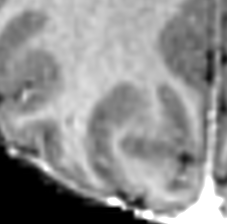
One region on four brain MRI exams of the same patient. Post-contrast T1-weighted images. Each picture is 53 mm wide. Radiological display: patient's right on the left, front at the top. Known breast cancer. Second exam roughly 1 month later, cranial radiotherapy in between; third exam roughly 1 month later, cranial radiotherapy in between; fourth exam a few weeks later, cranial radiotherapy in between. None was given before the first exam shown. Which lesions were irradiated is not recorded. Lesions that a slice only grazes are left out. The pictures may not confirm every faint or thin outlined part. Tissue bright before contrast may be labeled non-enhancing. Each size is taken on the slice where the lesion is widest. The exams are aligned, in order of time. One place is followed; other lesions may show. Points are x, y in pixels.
First exam: no lesion outlined at this place.
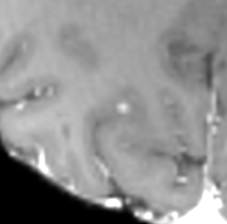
Second exam: 4 mm, 0.02 mL, (122, 108).
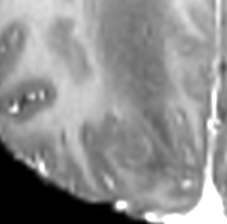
Third exam: no lesion outlined at this place.
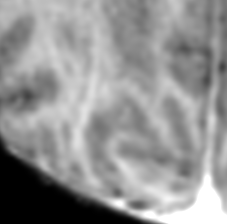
Fourth exam: no lesion outlined at this place.
The images follow a metastasis in the right parietal lobe. On the second exam, it was not there before and measures 4 mm. On the third exam, it is no longer outlined (previously 4 mm). On the fourth exam, it still has no outline.